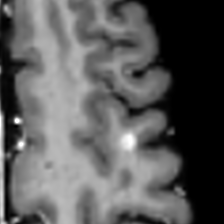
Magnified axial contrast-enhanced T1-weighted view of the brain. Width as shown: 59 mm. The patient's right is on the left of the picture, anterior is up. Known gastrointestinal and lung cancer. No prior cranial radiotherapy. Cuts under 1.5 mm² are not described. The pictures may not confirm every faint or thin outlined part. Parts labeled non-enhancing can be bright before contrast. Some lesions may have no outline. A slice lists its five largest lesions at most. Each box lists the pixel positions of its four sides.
Findings: An enhancing lesion in the left frontal lobe measures 6 × 5 mm. Location in the picture: box left=118, top=131, right=137, bottom=151.
Impression: Enhancing nodule in the left frontal lobe.